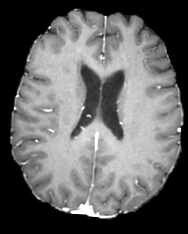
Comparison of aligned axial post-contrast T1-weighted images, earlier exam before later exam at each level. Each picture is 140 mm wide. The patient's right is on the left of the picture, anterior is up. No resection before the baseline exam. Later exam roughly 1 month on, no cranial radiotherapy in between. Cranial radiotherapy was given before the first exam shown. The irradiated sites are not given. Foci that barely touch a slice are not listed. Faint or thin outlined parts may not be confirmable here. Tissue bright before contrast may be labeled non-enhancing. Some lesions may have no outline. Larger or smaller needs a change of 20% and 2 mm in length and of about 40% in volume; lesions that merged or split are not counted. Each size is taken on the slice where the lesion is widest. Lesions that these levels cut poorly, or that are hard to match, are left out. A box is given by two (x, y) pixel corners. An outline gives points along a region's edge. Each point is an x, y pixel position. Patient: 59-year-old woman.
Level 1, earlier: no lesion outlined.
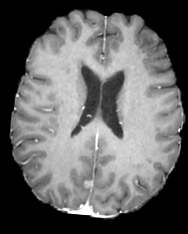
Level 1, later: the lesion in the paramedian parieto-occipital region has newly appeared (8 mm), outline (85, 179) (94, 181) (91, 190) (82, 186).
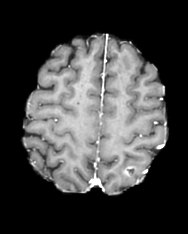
Level 2, earlier: lesion in the left parietal lobe, 11 mm.
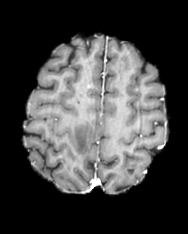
Level 2, later: the lesion in the left parietal lobe is no longer outlined (previously 11 mm).
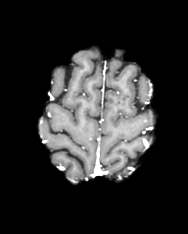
Level 3, earlier: lesion in the right frontoparietal region, 3 mm, faint, box (89, 137)-(93, 141); lesion in the left frontal lobe, 3 mm, box (144, 120)-(147, 123).
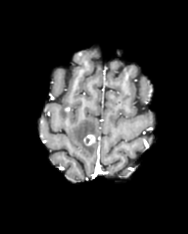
Level 3, later: the lesion in the right frontoparietal region is larger: 11 mm, previously 3 mm, outline (89, 134) (95, 135) (98, 142) (86, 147) (82, 139); the lesion in the right frontal lobe is new, measuring 6 mm, outline (66, 107) (71, 108) (69, 114) (63, 111); the lesion in the right frontal region is new, measuring 4 mm, box (78, 52)-(82, 56); the lesion in the left frontal lobe is no longer outlined (previously 3 mm).
Findings: Among the lesions described: one larger, three new and two no longer outlined.